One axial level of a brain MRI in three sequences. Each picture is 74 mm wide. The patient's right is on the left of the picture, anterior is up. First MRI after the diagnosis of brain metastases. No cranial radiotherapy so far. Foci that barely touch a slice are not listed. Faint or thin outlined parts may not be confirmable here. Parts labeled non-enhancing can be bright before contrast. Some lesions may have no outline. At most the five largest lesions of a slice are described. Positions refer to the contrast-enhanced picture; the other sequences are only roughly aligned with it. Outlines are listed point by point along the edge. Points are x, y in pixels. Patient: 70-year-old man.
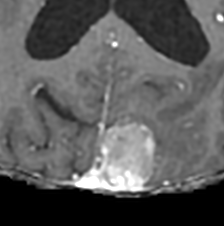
Post-contrast T1-weighted image.
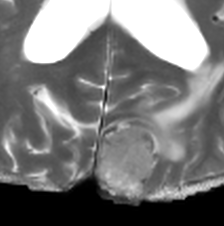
T2-weighted image.
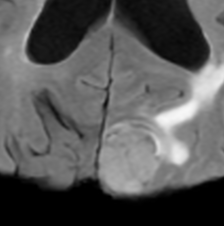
FLAIR image.
In the left parieto-occipital region there is an enhancing lesion, 26 × 21 mm. Bright T2/FLAIR signal (edema) of 45 × 23 mm surrounds it. In the picture: outline (118, 121) (146, 123) (157, 140) (155, 172) (139, 195) (113, 195) (97, 179) (97, 145).